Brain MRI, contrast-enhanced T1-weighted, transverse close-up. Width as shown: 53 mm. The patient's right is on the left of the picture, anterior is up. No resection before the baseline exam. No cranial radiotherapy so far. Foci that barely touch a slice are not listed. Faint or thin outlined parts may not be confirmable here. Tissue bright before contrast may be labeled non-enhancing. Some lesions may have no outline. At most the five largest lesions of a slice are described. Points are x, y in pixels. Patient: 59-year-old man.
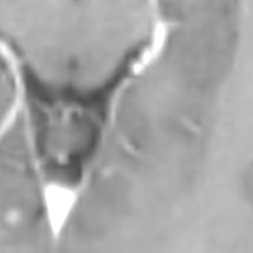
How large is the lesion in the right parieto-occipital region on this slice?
About 4 mm.
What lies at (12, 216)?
An enhancing lesion in the right parieto-occipital region measures 4 mm.